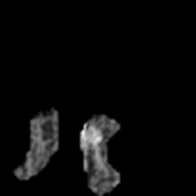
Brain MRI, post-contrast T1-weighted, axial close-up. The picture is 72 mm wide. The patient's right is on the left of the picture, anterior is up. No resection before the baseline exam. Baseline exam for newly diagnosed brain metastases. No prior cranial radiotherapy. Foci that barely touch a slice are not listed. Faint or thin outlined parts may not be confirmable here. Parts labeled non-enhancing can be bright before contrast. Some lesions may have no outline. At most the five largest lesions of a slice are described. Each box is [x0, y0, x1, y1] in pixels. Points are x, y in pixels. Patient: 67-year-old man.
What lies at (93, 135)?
An enhancing metastasis, 7 × 6 mm, lies at the surface of the left frontal region.
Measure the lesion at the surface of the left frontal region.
About 7 × 6 mm.